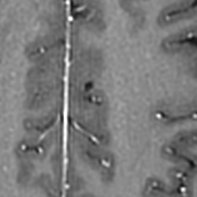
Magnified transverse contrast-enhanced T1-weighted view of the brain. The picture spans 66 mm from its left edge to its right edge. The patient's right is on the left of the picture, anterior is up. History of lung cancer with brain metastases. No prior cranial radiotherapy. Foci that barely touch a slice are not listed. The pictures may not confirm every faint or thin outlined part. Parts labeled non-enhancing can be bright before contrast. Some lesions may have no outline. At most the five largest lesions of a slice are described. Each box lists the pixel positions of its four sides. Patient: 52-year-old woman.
Postoperative cavity in the left cerebral hemisphere, 4 mm. Position: box left=83, top=81, right=93, bottom=91.